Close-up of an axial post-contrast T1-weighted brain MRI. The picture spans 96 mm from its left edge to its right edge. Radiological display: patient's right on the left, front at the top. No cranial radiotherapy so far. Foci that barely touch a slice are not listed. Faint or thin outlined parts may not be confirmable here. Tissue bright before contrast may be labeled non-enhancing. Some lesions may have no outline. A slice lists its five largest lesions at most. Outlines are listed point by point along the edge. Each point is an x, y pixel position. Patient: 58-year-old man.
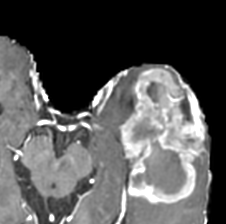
{"cavity": "in the left temporal lobe, 19 × 14 mm; outline (187, 97) (192, 105) (195, 126) (195, 135) (189, 141) (186, 137) (169, 134) (163, 127) (163, 122) (168, 119) (168, 107) (172, 104) (177, 105)", "lesion 1": "outlined tumor tissue touching the cavity in the left cerebral hemisphere, 58 × 36 mm, with a part labeled non-enhancing; outline (147, 69) (169, 73) (182, 91) (182, 101) (169, 107) (164, 128) (204, 145) (195, 160) (195, 191) (178, 203) (149, 203) (129, 195) (134, 162) (124, 152) (122, 124) (135, 109) (137, 76)"}